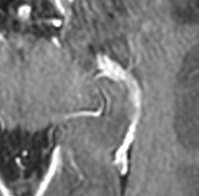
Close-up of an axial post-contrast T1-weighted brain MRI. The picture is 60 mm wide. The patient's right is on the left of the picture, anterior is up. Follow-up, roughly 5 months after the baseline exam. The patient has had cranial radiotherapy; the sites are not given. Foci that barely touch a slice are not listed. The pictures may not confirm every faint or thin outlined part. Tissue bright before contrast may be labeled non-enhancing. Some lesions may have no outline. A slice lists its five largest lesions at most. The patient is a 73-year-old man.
- In the left cerebral hemisphere there is a metastasis, 11 × 6 mm.